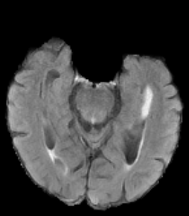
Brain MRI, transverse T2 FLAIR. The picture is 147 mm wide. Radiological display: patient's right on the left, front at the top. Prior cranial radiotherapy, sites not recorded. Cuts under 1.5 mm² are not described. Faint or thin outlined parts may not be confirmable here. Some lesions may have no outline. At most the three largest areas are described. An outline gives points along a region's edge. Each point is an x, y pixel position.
- Edema of 26 × 10 mm is seen at this level, with no outlined lesion in it. Extent of the bright signal: outline 146,86 153,88 154,100 150,113 145,119 142,119 140,117 140,107 143,103 143,93 145,92.